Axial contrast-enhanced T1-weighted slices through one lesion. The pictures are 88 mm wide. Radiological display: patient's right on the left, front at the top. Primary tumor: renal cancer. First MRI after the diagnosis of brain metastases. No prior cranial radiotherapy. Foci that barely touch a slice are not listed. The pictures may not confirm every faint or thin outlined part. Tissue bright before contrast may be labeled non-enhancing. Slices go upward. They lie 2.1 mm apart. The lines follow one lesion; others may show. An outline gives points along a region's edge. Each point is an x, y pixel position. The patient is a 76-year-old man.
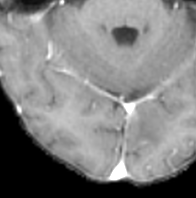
Slice 1: the lesion has no outline here.
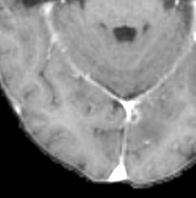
Slice 2: 8 × 7 mm, with a non-enhancing core, outline 131,108 138,108 142,113 142,118 137,124 130,124 126,120 128,110.
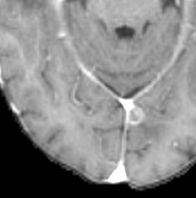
Slice 3: 10 × 9 mm, with a non-enhancing core, outline 133,106 144,110 147,115 146,122 137,125 126,122 128,110.
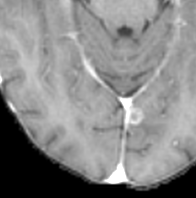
Slice 4: 9 × 8 mm, with a non-enhancing core, outline 131,108 141,109 144,115 142,122 137,125 126,122 126,114.
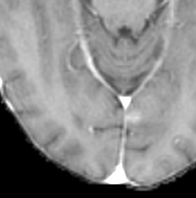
Slice 5: 8 × 7 mm, outline 132,108 143,114 137,125 125,120.
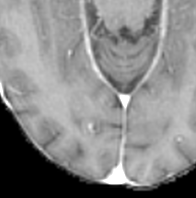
Slice 6: the lesion has no outline here.
- There is an enhancing lesion near the tentorium on the left.
- Overall size: 10 × 9 mm axially, 9 mm craniocaudally; volume 0.37 mL.
- The non-enhancing core makes up 14% of its volume.